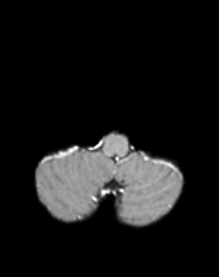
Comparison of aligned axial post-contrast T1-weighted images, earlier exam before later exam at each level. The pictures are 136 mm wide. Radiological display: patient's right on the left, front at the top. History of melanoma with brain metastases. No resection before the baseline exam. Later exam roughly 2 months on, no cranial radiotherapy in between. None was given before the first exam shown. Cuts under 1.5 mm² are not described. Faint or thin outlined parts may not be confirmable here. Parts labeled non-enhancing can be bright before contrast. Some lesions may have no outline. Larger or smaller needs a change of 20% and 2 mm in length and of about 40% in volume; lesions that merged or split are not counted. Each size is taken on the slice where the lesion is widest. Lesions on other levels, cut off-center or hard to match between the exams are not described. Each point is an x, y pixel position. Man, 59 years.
Level 1, earlier: no lesion outlined.
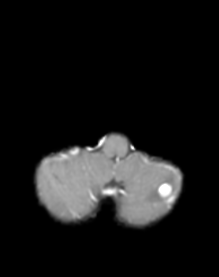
Level 1, later: the lesion in the left cerebellar hemisphere has newly appeared (14 mm), (165, 191).
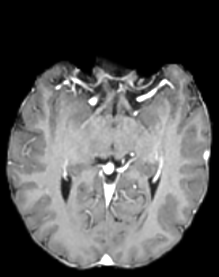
Level 2, earlier: no lesion outlined.
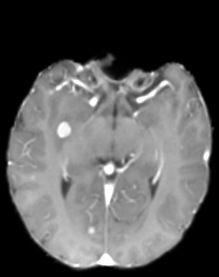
Level 2, later: the lesion in the right cerebral hemisphere has newly appeared (11 mm), (64, 129); the lesion in the right parieto-occipital region is new, measuring 6 mm, (92, 229); the lesion in the right temporal lobe has newly appeared (6 mm), (50, 92); the lesion in the right parieto-occipital region is new, measuring 5 mm, (91, 206).
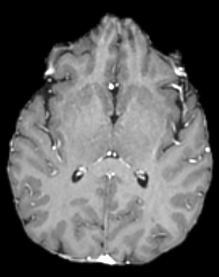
Level 3, earlier: no outline yet at the place of the later lesion.
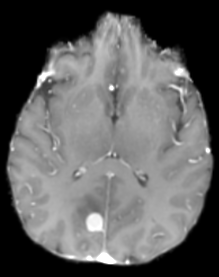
Level 3, later: the lesion in the right parieto-occipital region has newly appeared (14 mm), (95, 222); the lesion in the left parieto-occipital region was not there before and measures 4 mm, (142, 256).
Findings: Among the lesions described: seven new.
Impression: New lesions.